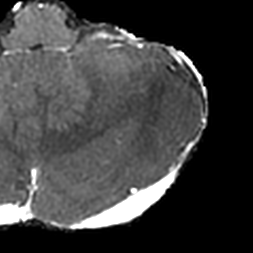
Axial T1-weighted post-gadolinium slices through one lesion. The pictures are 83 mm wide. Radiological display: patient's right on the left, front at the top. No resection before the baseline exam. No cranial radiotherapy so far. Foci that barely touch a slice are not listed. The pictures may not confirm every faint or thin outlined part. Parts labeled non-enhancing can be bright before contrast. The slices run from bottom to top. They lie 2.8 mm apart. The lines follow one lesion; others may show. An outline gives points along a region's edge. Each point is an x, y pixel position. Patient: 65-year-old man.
Slice 1: the lesion has no outline here.
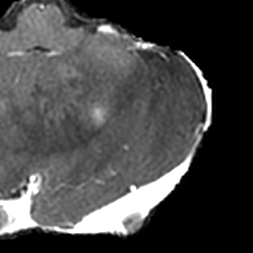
Slice 2: 8 × 7 mm, outline (96, 103) (102, 103) (110, 111) (102, 125) (94, 125) (88, 113).
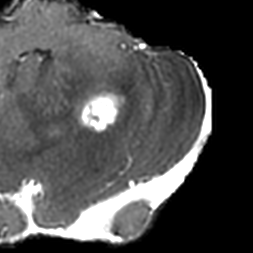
Slice 3: 14 × 12 mm, outline (95, 95) (114, 95) (118, 101) (116, 122) (105, 131) (93, 131) (80, 120) (82, 104).
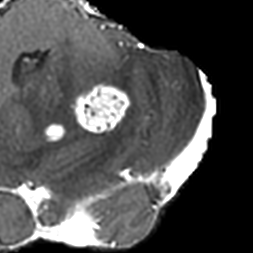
Slice 4: 19 × 16 mm, outline (102, 81) (123, 89) (132, 107) (114, 131) (85, 131) (76, 122) (76, 98).
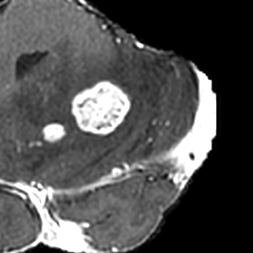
Slice 5: 21 × 18 mm, outline (100, 79) (117, 83) (132, 98) (125, 122) (110, 136) (81, 131) (68, 112) (74, 95).
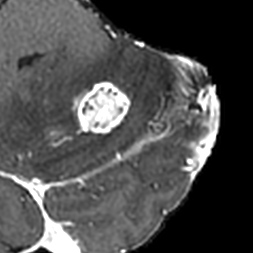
Slice 6: 20 × 18 mm, outline (102, 80) (113, 81) (131, 100) (126, 119) (110, 135) (81, 131) (70, 108) (78, 93).
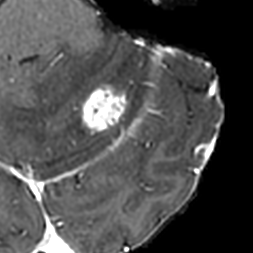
Slice 7: 16 × 14 mm, outline (101, 86) (122, 93) (127, 105) (117, 124) (105, 131) (91, 131) (82, 122) (82, 104) (91, 91).
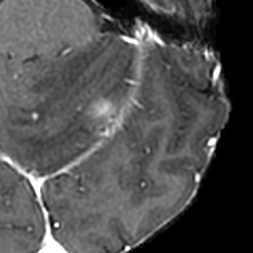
Slice 8: the lesion has no outline here.
There is a metastasis in the left cerebellar hemisphere. It measures 21 × 18 mm in the axial plane and 17 mm in total height, with a volume of 3.2 mL.